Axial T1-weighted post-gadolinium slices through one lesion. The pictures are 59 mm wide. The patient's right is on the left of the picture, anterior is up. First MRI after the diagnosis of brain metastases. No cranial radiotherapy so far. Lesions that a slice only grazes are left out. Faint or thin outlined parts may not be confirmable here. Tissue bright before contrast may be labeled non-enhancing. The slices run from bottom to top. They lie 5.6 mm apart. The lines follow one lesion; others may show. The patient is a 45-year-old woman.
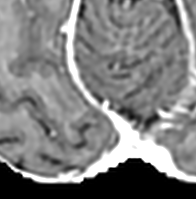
Slice 1: the lesion has no outline here.
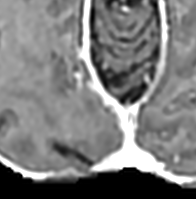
Slice 2: the lesion has no outline here.
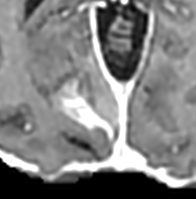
Slice 3: 23 mm long and up to 8 mm thick.
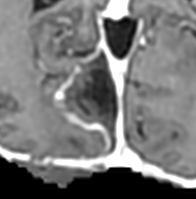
Slice 4: 33 × 16 mm in two parts.
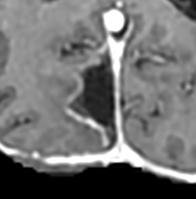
Slice 5: 22 mm long and up to 3 mm thick.
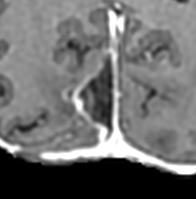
Slice 6: 21 mm long and up to 4 mm thick.
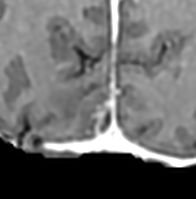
Slice 7: 10 mm long and up to 3 mm thick.
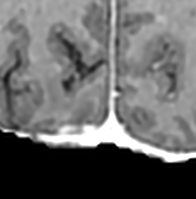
Slice 8: the lesion has no outline here.
- The images show enhancing tissue at the cavity margin in the right parieto-occipital region.
- It extends over 33 mm in the axial plane and 29 mm in height; volume 1.9 mL.